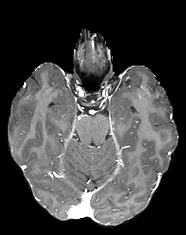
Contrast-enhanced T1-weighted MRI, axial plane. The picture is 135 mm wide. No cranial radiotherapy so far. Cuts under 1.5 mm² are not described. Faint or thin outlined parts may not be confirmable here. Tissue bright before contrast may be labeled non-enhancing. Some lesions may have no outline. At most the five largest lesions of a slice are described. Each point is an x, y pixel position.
Two lesions are outlined on this slice. An enhancing metastasis, 5 mm, lies on the right. In the picture: (80, 109). A metastatic lesion, 4 mm, lies on the left. Position: (103, 107).